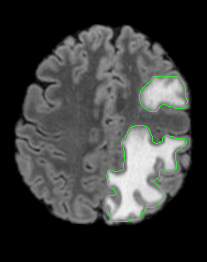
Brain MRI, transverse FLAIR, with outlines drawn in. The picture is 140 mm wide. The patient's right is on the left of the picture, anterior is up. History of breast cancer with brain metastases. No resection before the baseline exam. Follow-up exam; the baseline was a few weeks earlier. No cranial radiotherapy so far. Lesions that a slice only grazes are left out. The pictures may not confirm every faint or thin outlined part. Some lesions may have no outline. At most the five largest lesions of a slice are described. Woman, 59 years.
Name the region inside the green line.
Edema, covering 24.9 cm² of this slice.